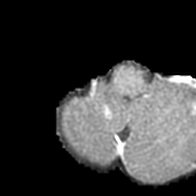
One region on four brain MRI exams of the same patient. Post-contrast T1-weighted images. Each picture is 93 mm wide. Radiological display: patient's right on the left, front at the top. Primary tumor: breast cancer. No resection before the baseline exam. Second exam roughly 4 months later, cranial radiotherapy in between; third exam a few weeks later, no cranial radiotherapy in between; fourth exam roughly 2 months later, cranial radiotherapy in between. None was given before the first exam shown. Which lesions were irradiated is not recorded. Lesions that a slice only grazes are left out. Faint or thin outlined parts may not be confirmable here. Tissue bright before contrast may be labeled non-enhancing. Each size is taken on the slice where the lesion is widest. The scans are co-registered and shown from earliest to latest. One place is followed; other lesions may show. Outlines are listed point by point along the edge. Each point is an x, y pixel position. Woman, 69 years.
First exam: 8 × 4 mm, 0.12 mL, outline 104,105 108,105 113,115 110,120 102,112.
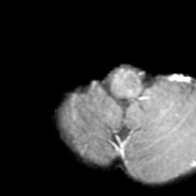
Second exam: no lesion outlined at this place.
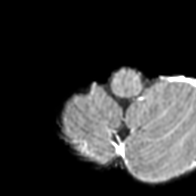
Third exam: no lesion outlined at this place.
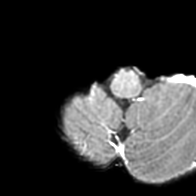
Fourth exam: no lesion outlined at this place.
A metastasis in the right medial cerebellum is followed. On the second exam, it has no outline now; it measured 8 mm. On the third exam, it still has no outline. On the fourth exam, it still has no outline.